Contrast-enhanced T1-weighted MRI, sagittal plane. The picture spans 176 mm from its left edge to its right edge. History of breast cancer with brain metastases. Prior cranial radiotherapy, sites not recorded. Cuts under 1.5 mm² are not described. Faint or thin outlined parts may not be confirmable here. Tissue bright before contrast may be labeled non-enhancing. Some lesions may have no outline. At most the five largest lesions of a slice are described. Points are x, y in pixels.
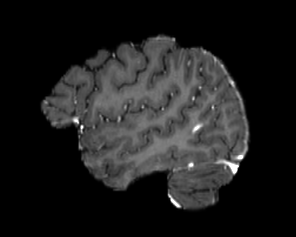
- A metastasis in the right temporal lobe measures 9 × 4 mm. In the picture: (199, 125).